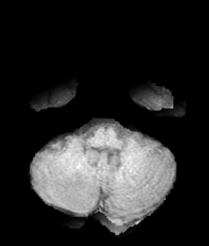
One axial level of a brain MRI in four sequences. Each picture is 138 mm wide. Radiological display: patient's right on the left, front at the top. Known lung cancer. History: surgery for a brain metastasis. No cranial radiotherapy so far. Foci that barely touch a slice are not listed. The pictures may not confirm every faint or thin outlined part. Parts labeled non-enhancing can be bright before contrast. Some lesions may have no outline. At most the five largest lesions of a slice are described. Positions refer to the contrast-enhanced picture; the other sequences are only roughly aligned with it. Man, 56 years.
Pre-contrast T1-weighted image.
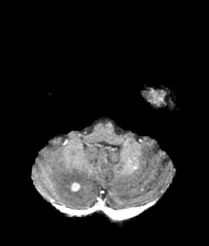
Post-contrast T1-weighted image.
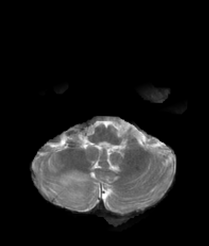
T2-weighted image.
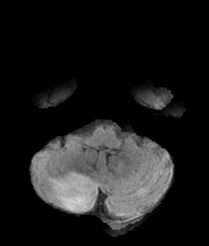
T2 FLAIR image.
In the right cerebellar hemisphere there is an enhancing metastasis, 8 × 7 mm. T2/FLAIR-bright signal around it, in keeping with edema, spans 33 × 26 mm.